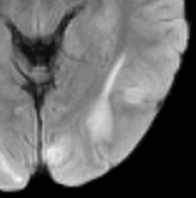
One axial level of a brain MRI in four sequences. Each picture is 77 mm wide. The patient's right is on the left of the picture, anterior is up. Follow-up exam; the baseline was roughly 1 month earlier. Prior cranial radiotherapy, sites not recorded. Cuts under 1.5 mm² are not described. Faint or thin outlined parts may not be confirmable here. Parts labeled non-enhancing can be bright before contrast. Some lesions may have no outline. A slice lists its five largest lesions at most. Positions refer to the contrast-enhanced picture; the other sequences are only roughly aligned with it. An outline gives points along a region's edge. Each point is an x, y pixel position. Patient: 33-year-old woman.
T2 FLAIR image.
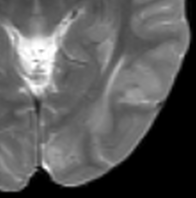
T2-weighted image.
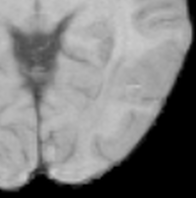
Unenhanced T1-weighted image.
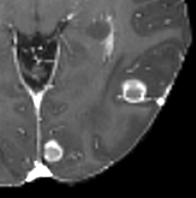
T1-weighted post-gadolinium image.
In the left occipital lobe there is a metastasis, 10 × 9 mm. Bright T2/FLAIR signal (edema or treatment change) of 5 × 3 mm is outlined beside it. In the picture: outline 50,138 54,138 65,151 60,161 55,163 44,161 44,144. In the left cerebral hemisphere there is an enhancing metastasis, 12 × 11 mm. Bright T2/FLAIR signal (edema or treatment change) of 35 × 22 mm surrounds it. Position: outline 128,78 140,79 145,85 146,98 143,103 127,103 119,97 120,85.